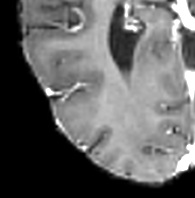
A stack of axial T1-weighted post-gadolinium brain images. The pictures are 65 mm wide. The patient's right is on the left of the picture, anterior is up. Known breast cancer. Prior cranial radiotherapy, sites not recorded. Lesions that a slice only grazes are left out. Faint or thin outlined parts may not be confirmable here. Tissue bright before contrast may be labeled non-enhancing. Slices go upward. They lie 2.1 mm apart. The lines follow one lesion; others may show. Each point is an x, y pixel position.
Slice 1: the lesion has no outline here.
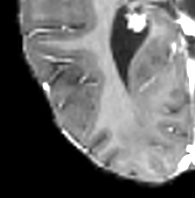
Slice 2: 4 mm, with a part labeled non-enhancing, (133, 150).
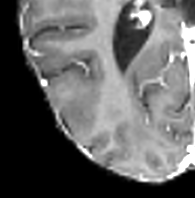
Slice 3: 11 × 5 mm, with a part labeled non-enhancing, (133, 151).
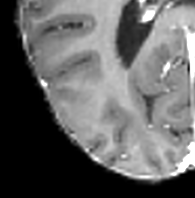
Slice 4: 9 × 6 mm, with a part labeled non-enhancing, (133, 150).
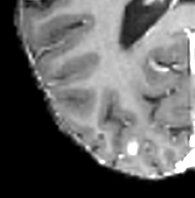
Slice 5: 9 × 6 mm, with a part labeled non-enhancing, (131, 154).
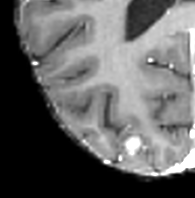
Slice 6: 9 × 5 mm, with a part labeled non-enhancing, (131, 144).
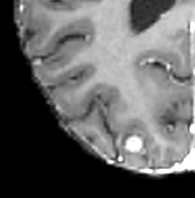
Slice 7: 6 × 6 mm, (132, 143).
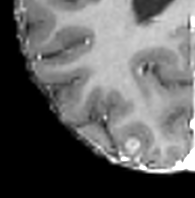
Slice 8: 5 × 5 mm, (133, 144).
- The images show a metastasis in the right parieto-occipital region.
- It measures 11 × 5 mm in the axial plane and 14 mm in total height, with a volume of 0.35 mL.
- The part labeled non-enhancing makes up 61% of its volume.